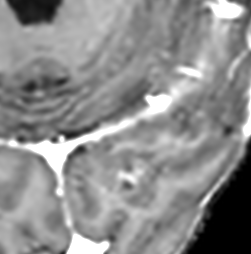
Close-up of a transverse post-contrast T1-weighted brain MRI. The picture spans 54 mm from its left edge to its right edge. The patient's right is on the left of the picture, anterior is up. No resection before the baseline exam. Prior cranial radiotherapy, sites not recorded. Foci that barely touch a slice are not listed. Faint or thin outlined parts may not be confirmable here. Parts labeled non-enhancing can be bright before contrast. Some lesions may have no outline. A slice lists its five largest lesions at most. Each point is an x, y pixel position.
Near the tentorium on the left there is enhancing tissue at the cavity margin, 6 × 4 mm. Location in the picture: (137, 172).